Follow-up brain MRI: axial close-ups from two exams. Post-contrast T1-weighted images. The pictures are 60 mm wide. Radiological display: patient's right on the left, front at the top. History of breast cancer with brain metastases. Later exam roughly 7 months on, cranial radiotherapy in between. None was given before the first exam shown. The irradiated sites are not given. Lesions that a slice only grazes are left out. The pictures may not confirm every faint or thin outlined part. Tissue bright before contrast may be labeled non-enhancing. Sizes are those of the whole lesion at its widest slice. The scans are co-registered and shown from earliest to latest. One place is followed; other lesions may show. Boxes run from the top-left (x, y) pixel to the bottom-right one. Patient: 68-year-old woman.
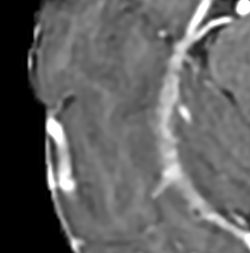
First exam: 5 × 3 mm, 0.02 mL, box (179, 106) to (193, 124).
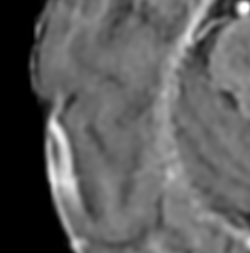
Second exam: no lesion outlined at this place.
The images follow a lesion near the tentorium on the right. On the second exam, it is no longer outlined (previously 5 mm).